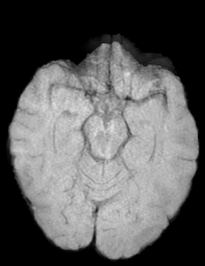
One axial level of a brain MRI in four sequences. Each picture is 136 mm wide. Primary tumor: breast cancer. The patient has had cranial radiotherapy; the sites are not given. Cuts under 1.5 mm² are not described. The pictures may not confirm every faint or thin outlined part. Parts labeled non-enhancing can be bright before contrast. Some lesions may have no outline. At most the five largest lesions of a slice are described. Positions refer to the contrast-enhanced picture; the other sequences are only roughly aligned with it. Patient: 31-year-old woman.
Pre-contrast T1-weighted image.
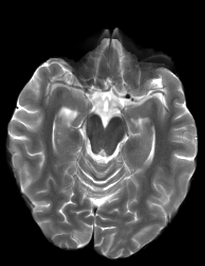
T2-weighted image.
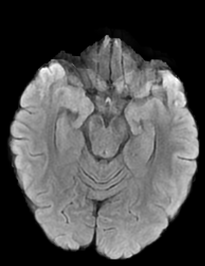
T2 FLAIR image.
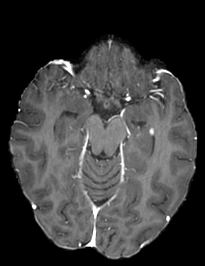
Post-contrast T1-weighted image.
In the left cerebral hemisphere there is an enhancing nodule, 6 × 4 mm. No surrounding edema is seen on this slice.